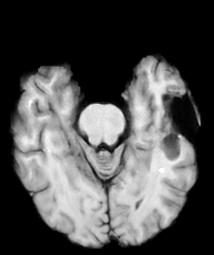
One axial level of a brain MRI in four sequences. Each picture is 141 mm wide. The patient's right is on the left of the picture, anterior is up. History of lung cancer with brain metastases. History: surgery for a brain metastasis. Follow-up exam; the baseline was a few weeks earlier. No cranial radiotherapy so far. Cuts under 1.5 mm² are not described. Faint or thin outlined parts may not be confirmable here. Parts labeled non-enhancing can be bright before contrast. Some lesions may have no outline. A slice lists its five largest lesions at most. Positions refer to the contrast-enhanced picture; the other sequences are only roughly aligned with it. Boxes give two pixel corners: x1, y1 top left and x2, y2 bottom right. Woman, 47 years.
Unenhanced T1-weighted image.
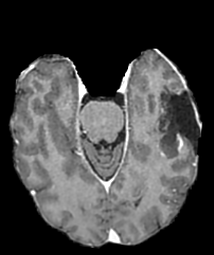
Contrast-enhanced T1-weighted image.
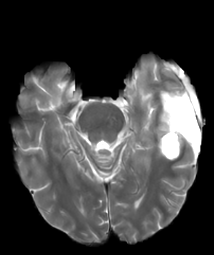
T2-weighted image.
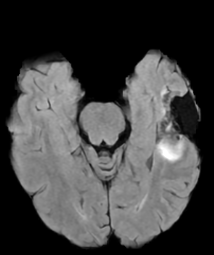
T2 FLAIR image.
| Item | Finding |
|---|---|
| Cavity | in the left temporal lobe, 49 × 29 mm, edema 14 × 5 mm; box x1=158 y1=85 x2=197 y2=158 |
| Lesion 1 | metastatic lesion in the left temporal lobe, 4 mm, with a part labeled non-enhancing; box x1=159 y1=168 x2=164 y2=173 |
| Lesion 2 | enhancement along the surgical cavity in the left temporal lobe, 18 × 11 mm in two parts, touched by the same edema; parts at box x1=161 y1=153 x2=165 y2=157 and box x1=177 y1=135 x2=184 y2=154 |
| Lesion 3 | enhancement along the surgical cavity in the left cerebral hemisphere, 2 mm, faint, no edema outlined; box x1=161 y1=108 x2=163 y2=110 |